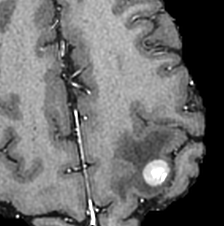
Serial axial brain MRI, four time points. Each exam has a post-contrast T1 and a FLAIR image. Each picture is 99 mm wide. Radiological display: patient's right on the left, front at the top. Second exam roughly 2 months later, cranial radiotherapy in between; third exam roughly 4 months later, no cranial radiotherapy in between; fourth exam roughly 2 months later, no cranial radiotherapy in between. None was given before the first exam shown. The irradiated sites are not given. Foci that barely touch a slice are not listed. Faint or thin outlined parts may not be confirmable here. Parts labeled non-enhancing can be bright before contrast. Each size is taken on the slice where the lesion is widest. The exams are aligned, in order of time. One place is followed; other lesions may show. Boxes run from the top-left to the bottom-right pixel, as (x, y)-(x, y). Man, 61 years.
First exam: 14 × 12 mm, 0.94 mL, box (142, 160)-(170, 187).
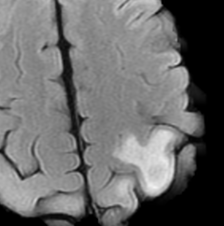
First exam, FLAIR: edema 30 × 28 mm at this level, 14 mL in all.
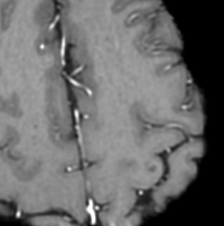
Second exam: surgical cavity.
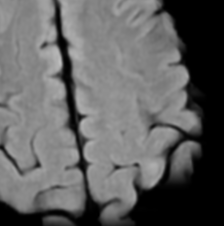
Second exam, FLAIR image.
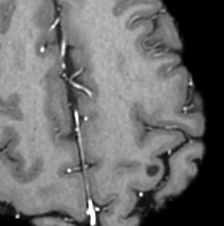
Third exam: surgical cavity.
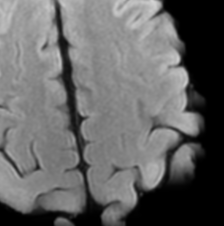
Third exam, FLAIR image.
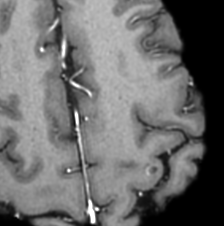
Fourth exam: 8 × 6 mm, 0.07 mL, faint, box (145, 165)-(158, 176).
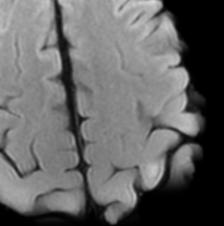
Fourth exam, FLAIR: no edema outlined at this level.
Target: a metastasis in the left frontoparietal region. On the second exam, it is no longer outlined (previously 14 mm). On the third exam, it still has no outline. On the fourth exam, it has an outline again (8 mm). Over the same time the edema decreased from 14 to 0.12 mL.